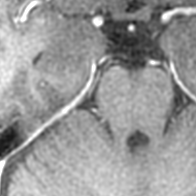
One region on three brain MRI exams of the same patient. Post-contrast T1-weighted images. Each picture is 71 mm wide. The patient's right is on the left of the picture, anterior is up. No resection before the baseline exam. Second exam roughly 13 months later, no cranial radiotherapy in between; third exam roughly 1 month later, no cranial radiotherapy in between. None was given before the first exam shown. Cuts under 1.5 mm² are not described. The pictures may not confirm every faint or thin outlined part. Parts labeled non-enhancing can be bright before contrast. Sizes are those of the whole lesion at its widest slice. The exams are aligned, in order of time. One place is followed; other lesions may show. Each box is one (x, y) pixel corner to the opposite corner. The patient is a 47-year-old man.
First exam: no lesion outlined at this place.
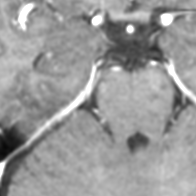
Second exam: 2 mm, 0.006 mL, box (46, 52) to (52, 57).
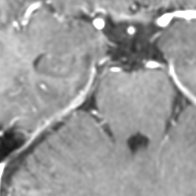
Third exam: 2 mm, 0.005 mL, faint, box (47, 55) to (51, 59).
Findings: Target: a lesion in the right temporal lobe. On the second exam, it has newly appeared (2 mm). On the third exam, it measures 2 mm, previously 2 mm (volume 0.006 to 0.005 mL).
Impression: New lesion in the right temporal lobe.